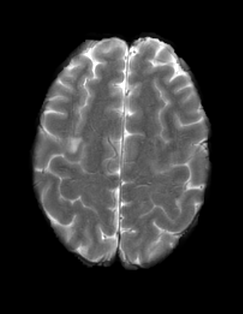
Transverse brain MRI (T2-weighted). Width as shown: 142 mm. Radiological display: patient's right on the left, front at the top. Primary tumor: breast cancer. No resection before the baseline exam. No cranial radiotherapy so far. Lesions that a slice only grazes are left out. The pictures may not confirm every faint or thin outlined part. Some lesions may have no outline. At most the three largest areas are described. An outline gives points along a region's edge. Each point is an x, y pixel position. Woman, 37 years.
{"edema 1": "12 × 10 mm in the right frontal lobe; outline (73, 134) (79, 134) (84, 140) (83, 148) (75, 154) (68, 145) (68, 137)"}